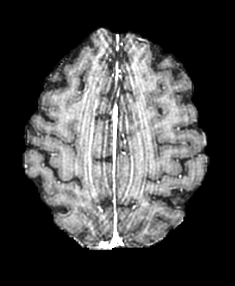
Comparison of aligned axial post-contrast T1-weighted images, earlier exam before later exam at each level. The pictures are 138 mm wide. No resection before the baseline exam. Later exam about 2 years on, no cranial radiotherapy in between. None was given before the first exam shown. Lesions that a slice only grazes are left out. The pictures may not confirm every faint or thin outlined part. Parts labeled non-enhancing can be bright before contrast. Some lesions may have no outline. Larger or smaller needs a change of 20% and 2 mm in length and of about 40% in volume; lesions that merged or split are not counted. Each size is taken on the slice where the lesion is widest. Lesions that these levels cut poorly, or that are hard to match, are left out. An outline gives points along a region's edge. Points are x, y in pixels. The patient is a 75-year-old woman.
Level 1, earlier: no lesion outlined.
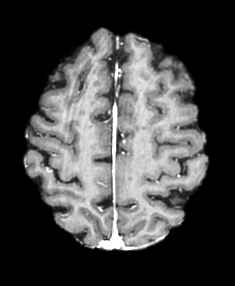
Level 1, later: the lesion in the right frontoparietal region has newly appeared (6 mm), outline 45,167 49,167 49,169 53,170 53,173 47,173.
Outlined metastases on the whole exam: none earlier, one now. Their total volume went from 0 to 0.04 mL. Among the lesions described: one new.